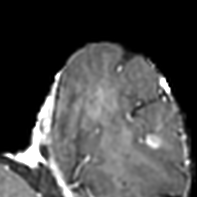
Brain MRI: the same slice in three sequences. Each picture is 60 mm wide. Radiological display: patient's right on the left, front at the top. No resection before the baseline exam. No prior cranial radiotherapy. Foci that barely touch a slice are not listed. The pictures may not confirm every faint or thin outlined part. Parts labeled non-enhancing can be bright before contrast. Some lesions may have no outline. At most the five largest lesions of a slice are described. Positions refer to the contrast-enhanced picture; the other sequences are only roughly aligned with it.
Contrast-enhanced T1-weighted image.
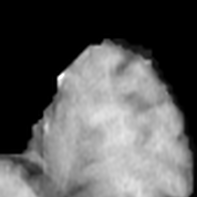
Unenhanced T1-weighted image.
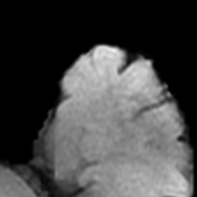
T2 FLAIR image.
Findings: A metastasis in the left temporal lobe measures 6 × 5 mm.
Impression: Enhancing nodule in the left temporal lobe.